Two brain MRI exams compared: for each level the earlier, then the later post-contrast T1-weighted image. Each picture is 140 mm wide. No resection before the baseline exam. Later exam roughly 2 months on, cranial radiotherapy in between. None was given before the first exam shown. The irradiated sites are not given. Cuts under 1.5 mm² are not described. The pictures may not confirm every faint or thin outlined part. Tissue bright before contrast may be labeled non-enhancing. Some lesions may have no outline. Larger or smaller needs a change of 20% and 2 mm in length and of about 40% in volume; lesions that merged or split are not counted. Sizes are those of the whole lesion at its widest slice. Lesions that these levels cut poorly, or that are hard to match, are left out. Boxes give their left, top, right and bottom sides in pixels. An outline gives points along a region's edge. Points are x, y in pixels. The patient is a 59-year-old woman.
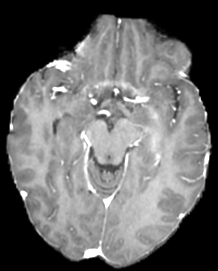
Level 1, earlier: no lesion outlined.
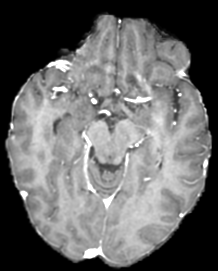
Level 1, later: the lesion in the right temporal lobe was not there before and measures 4 mm, box left=11, top=136, right=15, bottom=141.
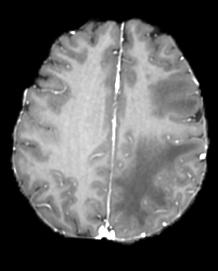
Level 2, earlier: no lesion outlined.
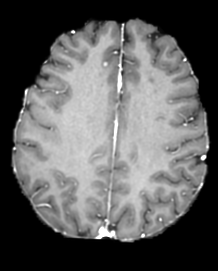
Level 2, later: the lesion in the paramedian parieto-occipital region was not there before and measures 2 mm, box left=98, top=222, right=101, bottom=225; the lesion in the right frontal lobe has newly appeared (4 mm), box left=103, top=61, right=108, bottom=66.
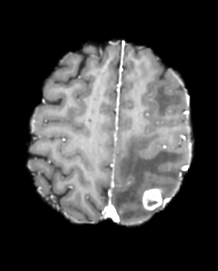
Level 3, earlier: lesion in the left parietal lobe, 18 mm, outline (152, 187) (160, 187) (164, 190) (163, 204) (154, 211) (147, 211) (142, 205) (142, 194) (146, 189).
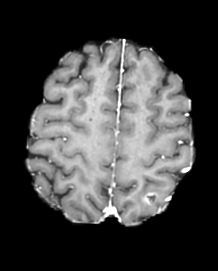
Level 3, later: the lesion in the left parietal lobe decreased from 18 to 11 mm, outline (148, 192) (156, 192) (159, 194) (158, 201) (152, 206) (146, 205) (142, 201) (146, 193).
Among the lesions described: one smaller and three new.